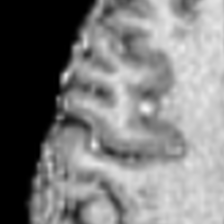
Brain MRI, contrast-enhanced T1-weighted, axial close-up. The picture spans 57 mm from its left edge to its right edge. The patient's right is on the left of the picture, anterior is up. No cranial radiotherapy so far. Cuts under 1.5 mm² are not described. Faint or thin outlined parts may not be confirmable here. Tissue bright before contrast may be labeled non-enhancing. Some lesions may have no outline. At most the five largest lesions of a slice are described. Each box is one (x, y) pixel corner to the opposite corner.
In the right frontal lobe there is an enhancing lesion, 4 mm. Location in the picture: box (138, 100) to (155, 117).